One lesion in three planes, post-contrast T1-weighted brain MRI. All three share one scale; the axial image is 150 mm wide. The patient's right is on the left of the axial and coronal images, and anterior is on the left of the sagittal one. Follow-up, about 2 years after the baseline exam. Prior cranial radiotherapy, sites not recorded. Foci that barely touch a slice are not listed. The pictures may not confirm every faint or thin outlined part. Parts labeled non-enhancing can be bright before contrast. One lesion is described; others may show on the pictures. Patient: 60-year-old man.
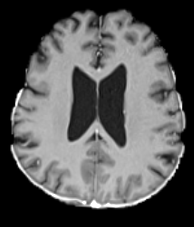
Axial: 37 mm long and up to 5 mm thick.
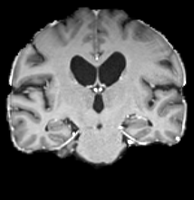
Coronal: 28 mm long and up to 4 mm thick.
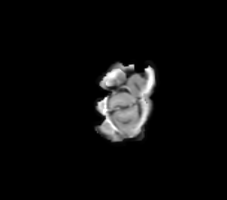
Sagittal: 30 × 15 mm.
- The images show a plaque-like enhancing deposit over the right frontoparietal region.
- It extends over 37 mm in the axial plane and 27 mm in height; volume 1.6 mL.